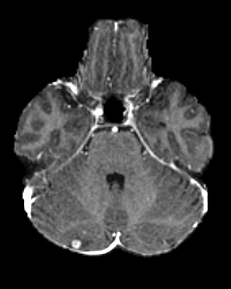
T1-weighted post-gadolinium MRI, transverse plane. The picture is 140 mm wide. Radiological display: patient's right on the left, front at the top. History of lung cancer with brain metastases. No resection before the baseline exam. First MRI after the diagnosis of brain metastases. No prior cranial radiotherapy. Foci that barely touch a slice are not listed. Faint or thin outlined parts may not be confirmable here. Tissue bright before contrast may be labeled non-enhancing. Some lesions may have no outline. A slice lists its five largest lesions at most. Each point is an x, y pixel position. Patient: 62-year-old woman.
A faint lesion, 3 mm, lies in the right posterior fossa. Location in the picture: (51, 206). An enhancing nodule in the right cerebellar hemisphere measures 7 × 6 mm. In the picture: (77, 243).